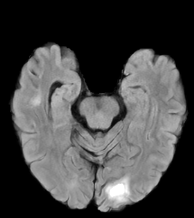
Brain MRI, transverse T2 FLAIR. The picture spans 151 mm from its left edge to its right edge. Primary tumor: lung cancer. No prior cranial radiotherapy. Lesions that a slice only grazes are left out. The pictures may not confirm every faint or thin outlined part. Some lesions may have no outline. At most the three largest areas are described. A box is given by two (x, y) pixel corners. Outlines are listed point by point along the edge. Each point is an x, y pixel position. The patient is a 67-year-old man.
Bright signal of 22 × 13 mm, in keeping with edema, borders a 16 × 15 mm lesion in the left occipital lobe. Extent of the bright signal: box (116, 176)-(130, 202). An area of bright signal 11 × 8 mm across, in keeping with edema, touches no outlined lesion on this slice. Extent of the bright signal: box (31, 93)-(42, 106). A further patch of bright signal, 13 × 8 mm, borders the lesion in the left occipital lobe. Extent of the bright signal: outline (114, 183) (110, 189) (108, 189) (107, 190) (108, 192) (111, 196) (110, 196) (113, 199) (110, 199) (107, 196) (105, 192) (105, 188) (107, 184) (112, 184).